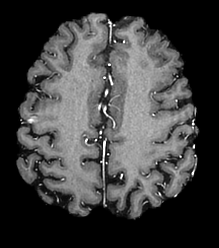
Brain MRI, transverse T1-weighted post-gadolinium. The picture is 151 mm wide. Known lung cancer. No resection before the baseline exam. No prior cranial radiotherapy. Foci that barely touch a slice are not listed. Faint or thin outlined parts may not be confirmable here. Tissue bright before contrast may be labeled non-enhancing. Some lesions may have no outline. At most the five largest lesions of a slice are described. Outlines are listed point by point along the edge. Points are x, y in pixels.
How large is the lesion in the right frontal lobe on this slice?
About 8 × 5 mm.
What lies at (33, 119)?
There is an enhancing lesion in the right frontal lobe, measuring 8 × 5 mm.
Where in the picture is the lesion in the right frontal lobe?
Outline 32,116 38,117 38,121 30,124 27,119 29,119.